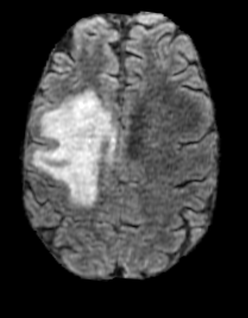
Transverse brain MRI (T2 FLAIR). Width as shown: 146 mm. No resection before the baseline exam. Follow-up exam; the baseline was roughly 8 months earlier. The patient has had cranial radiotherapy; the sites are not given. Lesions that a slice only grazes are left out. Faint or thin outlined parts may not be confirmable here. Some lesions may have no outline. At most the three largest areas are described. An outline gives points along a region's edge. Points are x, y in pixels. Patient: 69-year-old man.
Edema of 70 × 50 mm surrounds a 19 × 17 mm lesion in the right cerebral hemisphere. Extent of the bright signal: outline 89,89 112,112 118,146 114,163 109,167 100,165 98,200 93,206 83,207 73,205 67,187 35,167 32,155 40,147 57,144 40,134 44,113, leaving out outline 87,120 96,121 102,132 98,146 88,151 74,142 75,130.